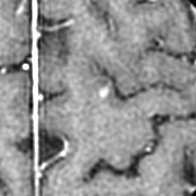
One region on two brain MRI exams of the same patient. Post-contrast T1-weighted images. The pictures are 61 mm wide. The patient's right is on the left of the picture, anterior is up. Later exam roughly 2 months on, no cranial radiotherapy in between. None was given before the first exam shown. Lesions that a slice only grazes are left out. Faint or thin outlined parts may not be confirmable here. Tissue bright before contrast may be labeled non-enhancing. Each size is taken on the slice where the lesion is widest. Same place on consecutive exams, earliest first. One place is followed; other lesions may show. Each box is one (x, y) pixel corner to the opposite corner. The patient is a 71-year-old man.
First exam: 5 mm, 0.03 mL, box (98, 87) to (110, 99).
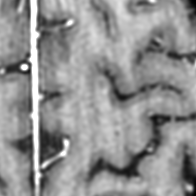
Second exam: 2 mm, 0.004 mL, box (103, 89) to (107, 95).
{"lesion": "metastasis in the left frontal lobe", "second exam": "has shrunk from 5 to 2 mm (volume 0.03 to 0.004 mL)"}